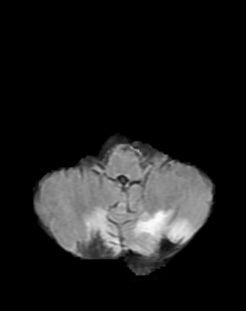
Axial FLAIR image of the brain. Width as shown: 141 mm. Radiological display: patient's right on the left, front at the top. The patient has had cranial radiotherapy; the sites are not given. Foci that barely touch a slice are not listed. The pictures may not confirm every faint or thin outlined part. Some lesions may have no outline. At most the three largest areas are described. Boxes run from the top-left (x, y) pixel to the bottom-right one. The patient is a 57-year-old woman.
Findings: Bright signal of 36 × 22 mm borders the surgical cavity in the right posterior fossa. Extent of the bright signal: box (132, 209) to (192, 253). A further patch of bright signal, 23 × 20 mm, borders the same cavity. Extent of the bright signal: box (84, 208) to (117, 240).
Impression: Perilesional edema.